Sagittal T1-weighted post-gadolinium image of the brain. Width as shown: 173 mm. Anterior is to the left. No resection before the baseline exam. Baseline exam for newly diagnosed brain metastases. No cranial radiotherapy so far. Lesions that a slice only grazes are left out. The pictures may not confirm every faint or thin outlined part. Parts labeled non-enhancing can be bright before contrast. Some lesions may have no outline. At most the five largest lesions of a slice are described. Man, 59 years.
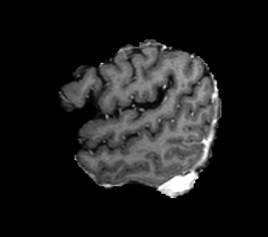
- A thin, surface-based enhancing metastasis, 7 × 4 mm, lies over the right parieto-occipital region.